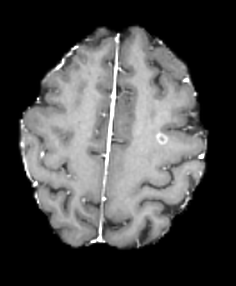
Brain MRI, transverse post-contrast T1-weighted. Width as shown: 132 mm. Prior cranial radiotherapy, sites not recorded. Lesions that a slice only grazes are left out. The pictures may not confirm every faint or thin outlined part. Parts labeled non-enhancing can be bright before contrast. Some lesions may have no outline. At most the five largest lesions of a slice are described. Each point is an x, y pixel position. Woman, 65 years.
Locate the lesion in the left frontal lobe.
(160, 138).
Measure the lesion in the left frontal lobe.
About 8 × 7 mm.